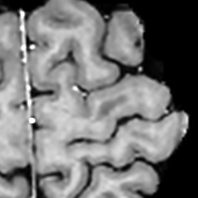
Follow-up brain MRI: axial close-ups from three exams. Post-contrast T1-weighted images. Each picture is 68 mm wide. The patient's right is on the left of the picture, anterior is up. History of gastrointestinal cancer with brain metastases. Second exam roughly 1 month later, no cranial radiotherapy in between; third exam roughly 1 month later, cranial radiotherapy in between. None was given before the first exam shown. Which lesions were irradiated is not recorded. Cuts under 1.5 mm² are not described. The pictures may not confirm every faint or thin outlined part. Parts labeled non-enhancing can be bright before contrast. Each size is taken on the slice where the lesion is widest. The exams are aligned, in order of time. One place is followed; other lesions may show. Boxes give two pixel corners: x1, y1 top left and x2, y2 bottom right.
First exam: 3 mm, 0.006 mL, box x1=71 y1=86 x2=78 y2=92.
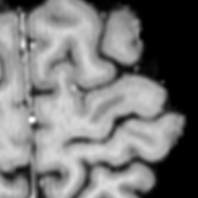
Second exam: 3 mm, 0.007 mL, faint, box x1=70 y1=84 x2=77 y2=90.
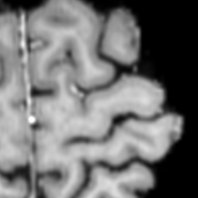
Third exam: 5 mm, 0.01 mL, faint, box x1=71 y1=85 x2=78 y2=94.
The images follow a lesion in the left frontal lobe. On the second exam, it measures 3 mm against 3 mm before (volume 0.006 to 0.007 mL). On the third exam, it measures 5 mm against 3 mm before (volume 0.007 to 0.01 mL).